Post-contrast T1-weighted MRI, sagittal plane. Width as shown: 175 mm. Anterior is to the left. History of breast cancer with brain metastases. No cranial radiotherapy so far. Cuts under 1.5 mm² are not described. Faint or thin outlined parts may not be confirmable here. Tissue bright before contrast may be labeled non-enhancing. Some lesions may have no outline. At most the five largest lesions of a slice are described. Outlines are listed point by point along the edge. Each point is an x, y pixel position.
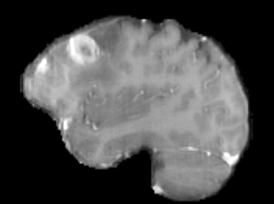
This slice shows two metastases. A metastasis in the right frontal lobe measures 16 × 11 mm. Location in the picture: outline 45,55 51,58 51,73 44,78 39,78 34,70 36,69 38,60 42,59. In the right frontal lobe there is an enhancing metastasis, 23 × 21 mm. Its center does not enhance. Location in the picture: outline 77,33 92,36 100,47 100,56 93,65 75,65 67,55 65,50 67,42 70,36.